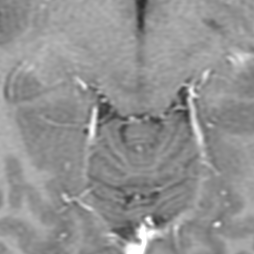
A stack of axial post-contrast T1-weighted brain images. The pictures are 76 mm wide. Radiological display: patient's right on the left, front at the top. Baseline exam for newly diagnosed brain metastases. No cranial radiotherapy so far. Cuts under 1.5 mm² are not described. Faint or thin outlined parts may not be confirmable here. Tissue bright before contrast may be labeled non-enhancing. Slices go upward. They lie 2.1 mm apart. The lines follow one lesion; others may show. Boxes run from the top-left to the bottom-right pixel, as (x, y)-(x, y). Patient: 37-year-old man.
Slice 1: the lesion has no outline here.
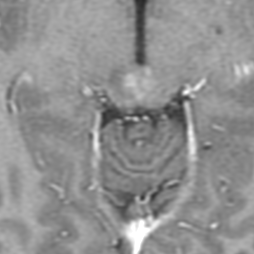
Slice 2: 7 × 7 mm in two parts, faint, parts at box (128, 74)-(152, 96) and box (138, 72)-(143, 77).
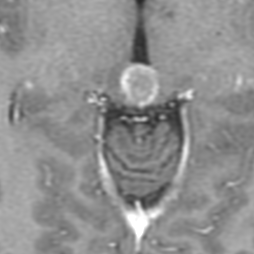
Slice 3: 13 × 11 mm, box (121, 65)-(159, 105).
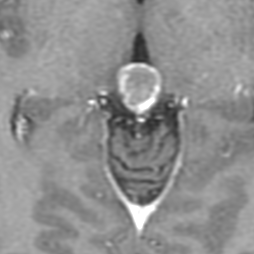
Slice 4: 16 × 14 mm, box (117, 63)-(163, 115).
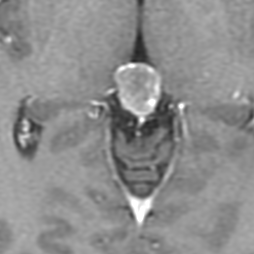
Slice 5: 18 × 15 mm, box (112, 63)-(161, 117).
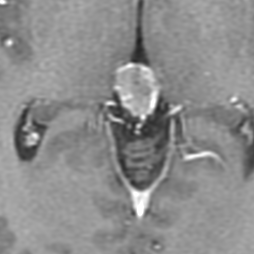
Slice 6: 18 × 13 mm, box (114, 63)-(159, 117).
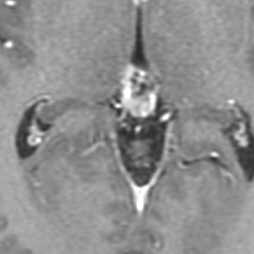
Slice 7: 16 × 10 mm, box (121, 65)-(156, 117).
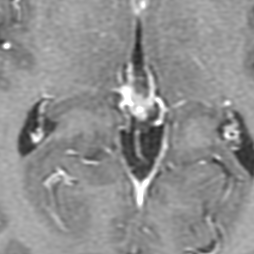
Slice 8: 5 × 4 mm, box (131, 95)-(145, 109).
The images show an enhancing lesion near the midline. It measures 18 × 15 mm in the axial plane and 14 mm in total height, with a volume of 1.6 mL.